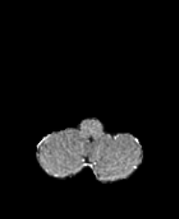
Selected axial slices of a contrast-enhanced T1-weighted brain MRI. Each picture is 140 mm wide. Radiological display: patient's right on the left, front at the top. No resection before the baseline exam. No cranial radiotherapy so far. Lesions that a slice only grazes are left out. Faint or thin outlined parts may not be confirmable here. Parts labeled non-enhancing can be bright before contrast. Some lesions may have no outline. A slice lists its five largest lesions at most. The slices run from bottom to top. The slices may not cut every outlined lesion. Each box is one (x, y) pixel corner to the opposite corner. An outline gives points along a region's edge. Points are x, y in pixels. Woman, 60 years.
Slice 1: No lesion marked on this slice.
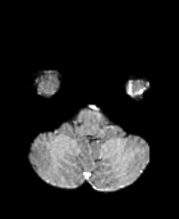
Slice 2: No metastasis is outlined at this level.
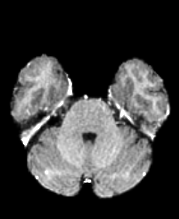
Slice 3: Enhancing nodule in the right cerebellar hemisphere, 4 mm, (46, 171).
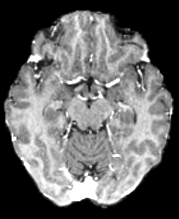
Slice 4: Enhancing nodule in the right frontal lobe, 3 mm, (62, 19).
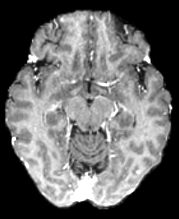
Slice 5: Enhancing nodule in the right frontal lobe, 4 mm, (61, 19); metastasis in the left temporo-occipital region, 2 mm, (137, 171).
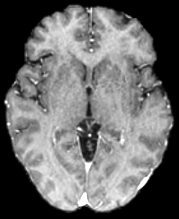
Slice 6: Enhancing metastasis in the left occipital lobe, 4 mm, (112, 201).
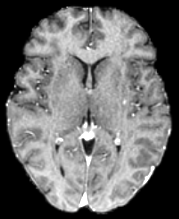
Slice 7: Poorly enhancing lesion in the right occipital lobe, 2 mm, (50, 193); enhancing metastasis in the left deep gray matter, 5 mm, (125, 101).
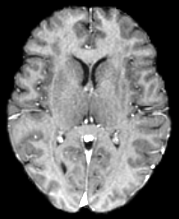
Slice 8: Metastasis in the right occipital lobe, 6 × 4 mm, (51, 193).
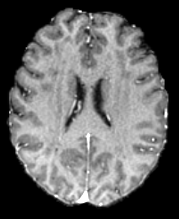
Slice 9: No metastasis recorded here.
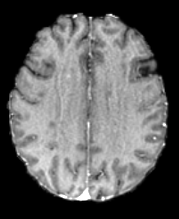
Slice 10: Lesion in the right frontal lobe, 4 mm, (69, 75).
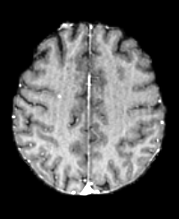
Slice 11: Enhancing lesion in the right frontal lobe, 4 mm, (59, 95).
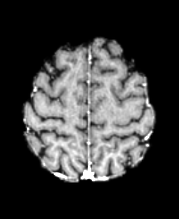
Slice 12: No metastasis is outlined at this level.
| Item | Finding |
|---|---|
| Metastases | 8, total 0.15 mL |
| Largest by volume | 5 mm in the left deep gray matter |
| Compartments | 7 supratentorial, 1 infratentorial |